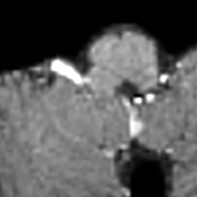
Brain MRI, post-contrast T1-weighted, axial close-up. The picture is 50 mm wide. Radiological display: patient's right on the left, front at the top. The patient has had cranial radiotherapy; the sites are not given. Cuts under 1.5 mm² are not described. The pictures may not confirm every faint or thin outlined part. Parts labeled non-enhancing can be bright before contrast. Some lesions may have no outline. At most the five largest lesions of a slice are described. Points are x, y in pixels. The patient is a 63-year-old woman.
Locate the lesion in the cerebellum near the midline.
(136, 127).
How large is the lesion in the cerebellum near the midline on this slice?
About 6 × 5 mm.